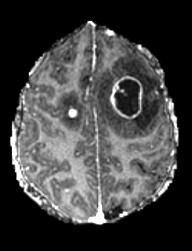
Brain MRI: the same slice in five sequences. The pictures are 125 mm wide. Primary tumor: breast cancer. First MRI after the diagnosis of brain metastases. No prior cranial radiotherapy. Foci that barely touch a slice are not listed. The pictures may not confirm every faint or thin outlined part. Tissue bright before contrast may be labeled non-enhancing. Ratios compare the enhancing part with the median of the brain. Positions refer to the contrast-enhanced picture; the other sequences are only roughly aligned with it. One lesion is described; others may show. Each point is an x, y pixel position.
T1-weighted post-gadolinium image.
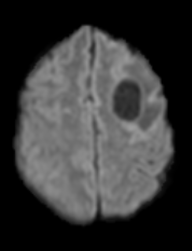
Diffusion-weighted image.
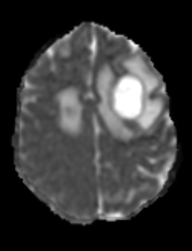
ADC map.
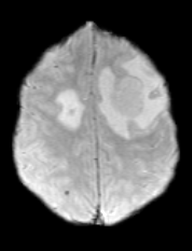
Susceptibility-weighted image.
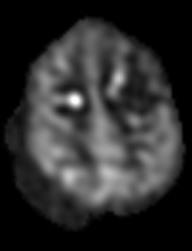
ASL perfusion image.
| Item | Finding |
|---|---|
| Lesion | ring-enhancing metastasis in the left frontal lobe, 30 × 24 mm, rim-enhancing; (126, 99) |
| Susceptibility | no marked signal loss |